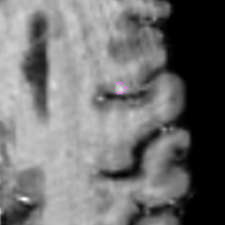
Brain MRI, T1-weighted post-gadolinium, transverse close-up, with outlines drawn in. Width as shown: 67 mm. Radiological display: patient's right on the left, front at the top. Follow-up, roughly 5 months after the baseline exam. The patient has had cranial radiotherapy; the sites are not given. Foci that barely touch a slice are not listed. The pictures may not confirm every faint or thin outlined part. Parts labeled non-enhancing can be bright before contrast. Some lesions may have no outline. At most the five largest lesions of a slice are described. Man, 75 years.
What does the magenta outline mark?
In the left frontal lobe there is an enhancing nodule, 3 mm.